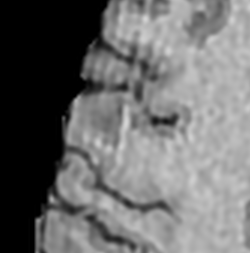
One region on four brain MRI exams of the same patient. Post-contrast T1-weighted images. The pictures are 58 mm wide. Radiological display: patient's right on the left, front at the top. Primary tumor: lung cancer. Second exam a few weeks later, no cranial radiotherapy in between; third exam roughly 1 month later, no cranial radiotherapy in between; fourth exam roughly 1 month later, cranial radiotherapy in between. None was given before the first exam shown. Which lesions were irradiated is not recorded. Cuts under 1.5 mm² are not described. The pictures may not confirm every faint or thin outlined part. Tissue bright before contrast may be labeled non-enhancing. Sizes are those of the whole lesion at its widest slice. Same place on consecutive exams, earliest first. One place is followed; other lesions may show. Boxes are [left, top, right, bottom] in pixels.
First exam: no lesion outlined at this place.
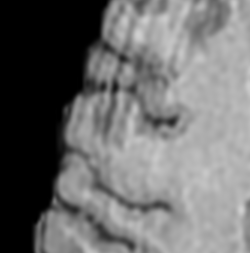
Second exam: no lesion outlined at this place.
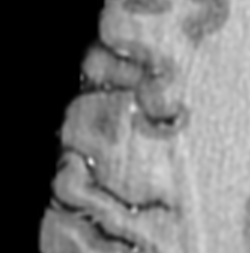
Third exam: 3 mm, 0.01 mL, box [128, 104, 137, 113].
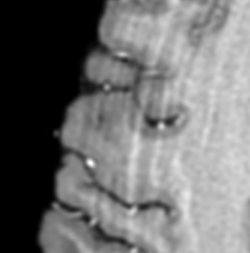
Fourth exam: no lesion outlined at this place.
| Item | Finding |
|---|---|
| Lesion | metastasis in the right frontal lobe |
| Second exam | has no outline yet |
| Third exam | was not there before and measures 3 mm |
| Fourth exam | has no outline now; it measured 3 mm |